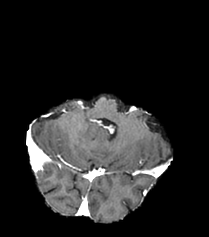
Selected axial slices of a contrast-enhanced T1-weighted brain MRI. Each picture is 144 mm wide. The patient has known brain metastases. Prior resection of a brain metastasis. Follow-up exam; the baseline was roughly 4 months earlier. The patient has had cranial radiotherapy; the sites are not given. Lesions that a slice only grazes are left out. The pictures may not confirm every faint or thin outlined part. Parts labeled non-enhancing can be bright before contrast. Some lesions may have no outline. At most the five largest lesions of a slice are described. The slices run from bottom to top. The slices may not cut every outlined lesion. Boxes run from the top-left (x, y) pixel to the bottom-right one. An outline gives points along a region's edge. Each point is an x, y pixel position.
Slice 1: No metastasis is outlined at this level.
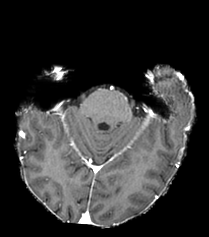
Slice 2: No lesion marked on this slice.
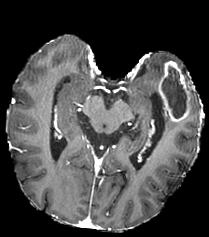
Slice 3: Enhancement along the surgical cavity in the left temporal lobe, 43 × 22 mm, box (158, 61) to (191, 122); surgical cavity in the left temporal lobe, 18 × 8 mm; outline 182,72 189,73 188,83 190,86 194,86 194,95 193,96 186,93 186,89 184,86 184,82 186,81 187,80 184,77.
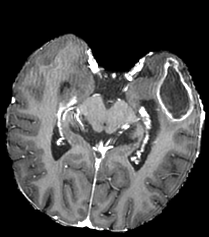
Slice 4: Enhancing tissue at the cavity margin in the left temporal lobe, 46 × 25 mm, box (157, 57) to (194, 122).
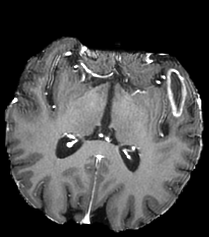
Slice 5: Enhancement along the surgical cavity in the left temporal lobe, 35 mm long and up to 14 mm thick, box (166, 68) to (186, 118).
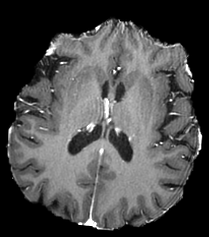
Slice 6: Sheet-like enhancing lesion over the right parietal region, 10 × 3 mm, box (8, 125) to (13, 139).
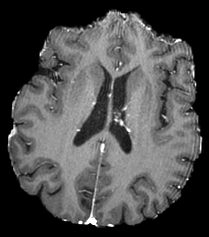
Slice 7: Sheet-like enhancing lesion over the right parietal region, 14 mm long and up to 4 mm thick, outline 13,126 17,128 17,133 10,139 10,145 8,146 8,137 11,132 11,130 13,128.
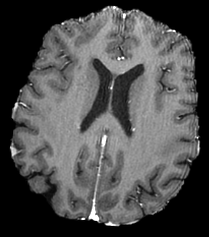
Slice 8: Metastasis at the surface of the right parietal region, 8 × 5 mm, box (10, 145) to (17, 157).
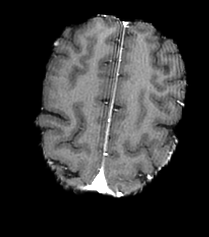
Slice 9: Enhancing nodule in the right frontal region, 4 mm, box (54, 41) to (58, 47).
Findings: Number of metastases: three; total tumor volume 0.39 mL. The largest by volume lies over the right parietal region and measures 14 × 5 mm. Surgical cavity in the left temporal lobe, 18 × 7 mm, with 12 mL of enhancing tissue at its margin.
Impression: Multiple brain metastases.